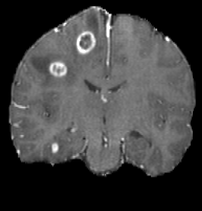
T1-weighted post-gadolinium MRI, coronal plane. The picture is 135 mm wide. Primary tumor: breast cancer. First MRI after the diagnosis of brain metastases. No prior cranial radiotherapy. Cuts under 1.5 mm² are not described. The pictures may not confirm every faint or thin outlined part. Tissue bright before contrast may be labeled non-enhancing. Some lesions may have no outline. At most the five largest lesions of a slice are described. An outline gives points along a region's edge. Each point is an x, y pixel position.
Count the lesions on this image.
Three: 14 × 12 mm in the right frontal lobe, 8 × 6 mm in the right temporal lobe and 18 × 14 mm in the right frontal lobe.
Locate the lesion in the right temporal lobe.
Outline (54, 142) (58, 143) (59, 150) (58, 153) (53, 154) (51, 153) (51, 145).
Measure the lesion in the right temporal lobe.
About 8 × 6 mm.